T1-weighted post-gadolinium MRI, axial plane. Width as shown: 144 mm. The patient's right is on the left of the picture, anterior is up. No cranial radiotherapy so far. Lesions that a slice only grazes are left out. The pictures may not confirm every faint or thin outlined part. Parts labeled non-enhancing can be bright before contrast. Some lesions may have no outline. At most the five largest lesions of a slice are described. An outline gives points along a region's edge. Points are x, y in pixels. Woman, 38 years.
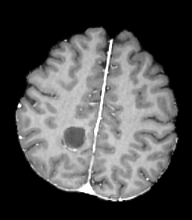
Findings: Postoperative cavity in the right cerebral hemisphere, 19 × 18 mm. Position: outline (69, 126) (85, 129) (85, 143) (81, 148) (70, 148) (66, 146) (63, 139) (63, 133). Enhancement along the surgical cavity in the right cerebral hemisphere measures 21 mm long and up to 4 mm thick. It barely stands out from the surrounding brain here. Location in the picture: outline (85, 132) (87, 132) (87, 139) (88, 140) (88, 143) (87, 145) (85, 146) (85, 148) (83, 150) (79, 150) (78, 152) (72, 152) (67, 148) (64, 148) (63, 147) (63, 139) (65, 140) (66, 145) (68, 147) (81, 147) (85, 142).
Impression: Enhancement along the surgical cavity in the right cerebral hemisphere.